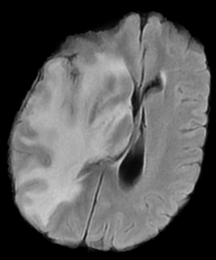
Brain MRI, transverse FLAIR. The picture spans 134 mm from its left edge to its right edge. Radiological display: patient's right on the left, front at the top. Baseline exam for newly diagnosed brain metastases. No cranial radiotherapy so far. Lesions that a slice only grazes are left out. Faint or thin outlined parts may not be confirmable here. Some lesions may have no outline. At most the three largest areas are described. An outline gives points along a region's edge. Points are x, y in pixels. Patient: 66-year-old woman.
- An area of bright signal 115 × 59 mm across, edema or treatment change, touches no outlined lesion on this slice. Extent of the bright signal: (62, 122).
- An area of bright signal 10 × 4 mm across, edema or treatment change, touches no outlined lesion on this slice. Extent of the bright signal: outline (124, 140) (127, 140) (124, 147) (116, 152) (115, 151) (116, 146) (120, 145).